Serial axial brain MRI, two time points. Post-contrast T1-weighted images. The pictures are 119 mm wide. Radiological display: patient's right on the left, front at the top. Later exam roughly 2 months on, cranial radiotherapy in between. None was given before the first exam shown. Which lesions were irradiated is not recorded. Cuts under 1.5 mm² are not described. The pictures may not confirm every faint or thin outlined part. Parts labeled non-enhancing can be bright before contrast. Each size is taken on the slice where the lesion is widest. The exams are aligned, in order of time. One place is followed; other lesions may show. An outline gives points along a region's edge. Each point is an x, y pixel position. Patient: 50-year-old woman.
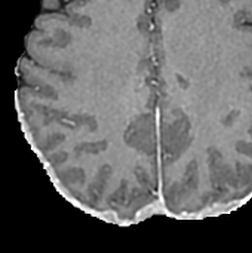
First exam: 95 mm across, 10 mL, outline (15, 90) (18, 90) (18, 104) (23, 113) (22, 117) (33, 135) (36, 147) (50, 163) (57, 178) (70, 193) (89, 208) (100, 212) (116, 211) (117, 216) (123, 221) (131, 221) (139, 213) (140, 222) (138, 224) (118, 226) (106, 223) (78, 208) (74, 208) (58, 193) (47, 172) (43, 169) (43, 165) (31, 150) (31, 146) (25, 139) (25, 134) (20, 129) (17, 112) (14, 108).
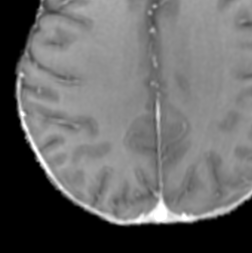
Second exam: 73 mm across, 6.2 mL, outline (21, 123) (26, 124) (33, 138) (33, 142) (50, 168) (51, 172) (74, 197) (80, 199) (82, 202) (92, 205) (94, 208) (99, 209) (102, 212) (109, 212) (121, 220) (137, 218) (138, 224) (110, 223) (104, 218) (80, 206) (76, 202) (73, 202) (67, 196) (65, 196) (44, 171) (43, 167) (35, 156) (29, 144) (25, 132) (20, 126).
- Target: a thin, surface-based enhancing metastasis over the right parieto-occipital region.
- On the second exam, it is smaller: 73 mm, previously 95 mm (volume 10 to 6.2 mL).